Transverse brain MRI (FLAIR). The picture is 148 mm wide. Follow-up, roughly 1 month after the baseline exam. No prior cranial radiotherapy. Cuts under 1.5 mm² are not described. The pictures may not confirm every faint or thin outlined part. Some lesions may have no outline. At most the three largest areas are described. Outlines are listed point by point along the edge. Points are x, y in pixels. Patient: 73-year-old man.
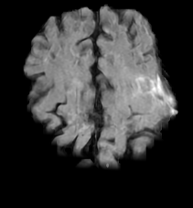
Bright signal of 39 × 23 mm, edema or treatment change, lies around the site of surgery in the left frontal lobe. Extent of the bright signal: outline 136,74 154,76 152,83 149,83 148,79 147,81 146,90 150,99 147,107 151,110 158,111 161,108 161,104 164,104 164,112 152,122 149,119 146,120 146,114 130,100 133,89 131,77.